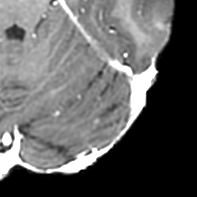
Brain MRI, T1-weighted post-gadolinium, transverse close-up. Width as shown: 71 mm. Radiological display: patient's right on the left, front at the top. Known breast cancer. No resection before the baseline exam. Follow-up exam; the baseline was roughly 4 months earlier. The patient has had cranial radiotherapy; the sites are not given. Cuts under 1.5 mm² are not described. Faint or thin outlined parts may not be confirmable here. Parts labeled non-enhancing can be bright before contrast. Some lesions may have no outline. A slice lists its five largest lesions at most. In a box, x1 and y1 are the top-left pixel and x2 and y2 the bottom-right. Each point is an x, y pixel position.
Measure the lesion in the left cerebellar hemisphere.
About 3 mm.
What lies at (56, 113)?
An enhancing metastasis in the left cerebellar hemisphere measures 3 mm.